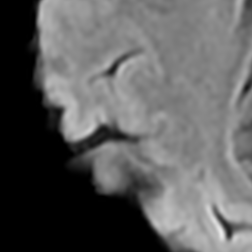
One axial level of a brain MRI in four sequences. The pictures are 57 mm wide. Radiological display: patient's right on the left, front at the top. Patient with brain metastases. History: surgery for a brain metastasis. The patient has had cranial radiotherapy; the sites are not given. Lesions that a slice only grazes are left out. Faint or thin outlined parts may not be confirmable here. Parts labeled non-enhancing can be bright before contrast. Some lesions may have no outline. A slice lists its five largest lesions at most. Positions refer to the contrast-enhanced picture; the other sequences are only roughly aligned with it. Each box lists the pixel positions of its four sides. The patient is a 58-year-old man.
FLAIR image.
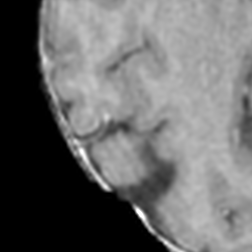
Contrast-enhanced T1-weighted image.
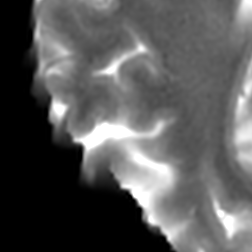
T2-weighted image.
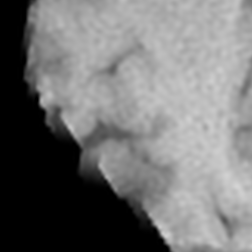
Pre-contrast T1-weighted image.
- In the right parietal lobe there is a lesion, 5 mm. It is faint on this slice. In the picture: box left=42, top=54, right=55, bottom=75.